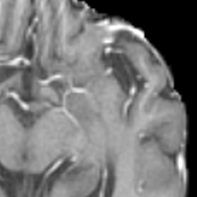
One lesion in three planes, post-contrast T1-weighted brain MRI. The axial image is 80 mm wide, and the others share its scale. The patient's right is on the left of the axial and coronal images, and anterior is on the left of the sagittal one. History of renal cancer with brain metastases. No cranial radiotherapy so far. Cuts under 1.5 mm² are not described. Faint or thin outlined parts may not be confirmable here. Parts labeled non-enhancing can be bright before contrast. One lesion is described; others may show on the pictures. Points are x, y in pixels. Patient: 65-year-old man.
Axial: 8 × 6 mm, faint, (47, 92).
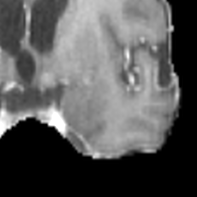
Coronal: 7 × 7 mm, (47, 77).
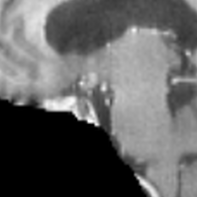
Sagittal: 6 × 6 mm, faint, (93, 76).
- The images show an enhancing lesion in the left cerebral hemisphere.
- It measures 8 × 6 mm in the axial plane and 5 mm in total height, with a volume of 0.11 mL.